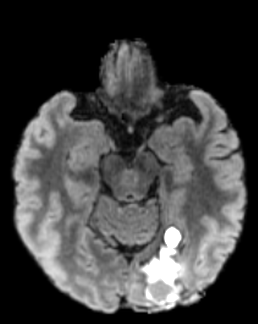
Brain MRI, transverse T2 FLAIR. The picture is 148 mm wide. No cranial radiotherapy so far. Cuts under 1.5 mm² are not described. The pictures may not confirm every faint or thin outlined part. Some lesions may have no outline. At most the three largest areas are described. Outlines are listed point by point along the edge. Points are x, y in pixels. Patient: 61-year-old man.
Bright signal of 21 × 11 mm borders the surgical cavity near the tentorium on the left. Extent of the bright signal: outline 178,256 183,256 189,261 189,271 192,274 192,282 189,284 189,288 187,290 182,290 177,293 176,287 179,286 179,282 177,281 176,258. A further patch of bright signal, 20 × 12 mm, borders the same cavity. Extent of the bright signal: outline 134,275 138,275 138,281 144,287 144,295 151,305 138,305 128,299 128,286 134,281.